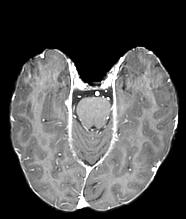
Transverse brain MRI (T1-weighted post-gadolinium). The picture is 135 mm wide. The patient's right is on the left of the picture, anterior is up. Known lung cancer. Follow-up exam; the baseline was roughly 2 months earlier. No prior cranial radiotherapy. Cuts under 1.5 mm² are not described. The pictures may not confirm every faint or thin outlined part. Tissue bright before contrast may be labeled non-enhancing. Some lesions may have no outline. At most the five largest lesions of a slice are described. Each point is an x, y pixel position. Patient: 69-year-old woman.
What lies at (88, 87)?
A sheet-like enhancing lesion over the posterior fossa, near the midline measures 11 mm from end to end in two parts.
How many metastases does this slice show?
One: 11 mm from end to end in two parts over the posterior fossa, near the midline.